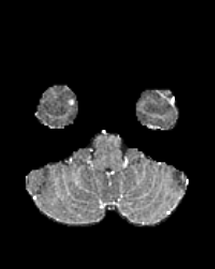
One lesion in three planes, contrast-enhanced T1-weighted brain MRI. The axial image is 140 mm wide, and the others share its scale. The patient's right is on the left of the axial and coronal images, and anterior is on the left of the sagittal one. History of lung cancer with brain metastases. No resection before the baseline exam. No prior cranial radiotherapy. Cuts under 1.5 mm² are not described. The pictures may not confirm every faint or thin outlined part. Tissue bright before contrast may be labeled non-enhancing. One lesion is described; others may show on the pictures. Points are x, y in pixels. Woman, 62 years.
Axial: 5 × 4 mm, (71, 102).
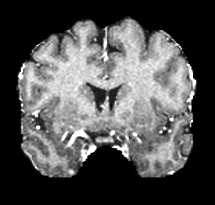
Coronal: 5 × 4 mm, (70, 171).
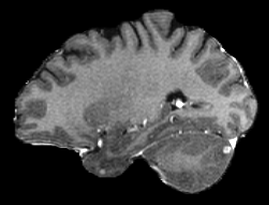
Sagittal: 4 mm, (102, 171).
- There is an enhancing nodule in the right temporal lobe.
- It measures 5 × 4 mm in the axial plane and 4 mm in total height, with a volume of 0.04 mL.